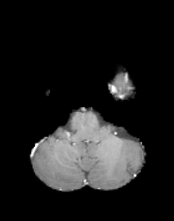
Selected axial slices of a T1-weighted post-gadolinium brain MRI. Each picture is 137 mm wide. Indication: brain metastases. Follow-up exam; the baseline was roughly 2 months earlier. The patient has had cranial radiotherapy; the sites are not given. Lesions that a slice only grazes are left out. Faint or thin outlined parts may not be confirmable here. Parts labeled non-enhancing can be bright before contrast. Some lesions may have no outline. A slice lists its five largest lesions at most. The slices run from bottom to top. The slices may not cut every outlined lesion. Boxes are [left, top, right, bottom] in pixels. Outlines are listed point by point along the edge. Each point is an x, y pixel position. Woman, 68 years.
Slice 1: No metastasis recorded here.
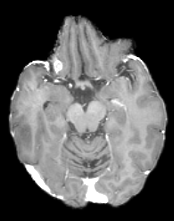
Slice 2: Enhancing nodule in the right frontal lobe, 10 × 8 mm, box [53, 60, 62, 72].
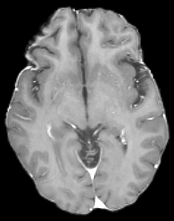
Slice 3: No metastasis is outlined at this level.
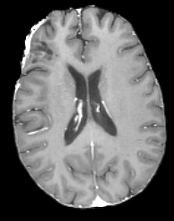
Slice 4: Enhancing tissue at the cavity margin in the right frontal lobe, 14 × 7 mm in two parts, parts at outline 28,51 30,51 30,53 31,54 35,53 37,57 31,55 28,56 and box [40, 51, 45, 57]; surgical cavity in the right frontal lobe, 19 × 15 mm; box [29, 40, 53, 59].
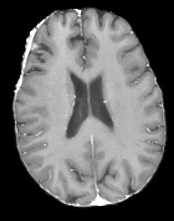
Slice 5: Enhancement along the surgical cavity in the right frontal lobe, 7 × 5 mm, box [31, 44, 38, 51]; surgical cavity in the right frontal lobe, 17 × 12 mm; box [34, 41, 54, 56].
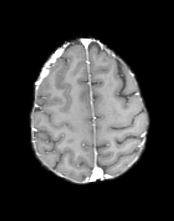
Slice 6: No metastasis recorded here.
A single metastasis is outlined in the right frontal lobe: 10 × 8 mm, 0.19 mL. Surgical cavity in the right frontal lobe, 19 × 15 mm, with 0.43 mL of enhancing tissue at its margin.